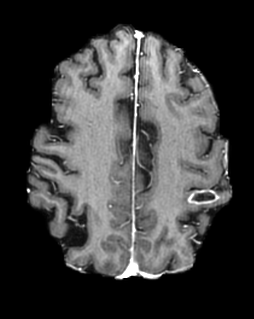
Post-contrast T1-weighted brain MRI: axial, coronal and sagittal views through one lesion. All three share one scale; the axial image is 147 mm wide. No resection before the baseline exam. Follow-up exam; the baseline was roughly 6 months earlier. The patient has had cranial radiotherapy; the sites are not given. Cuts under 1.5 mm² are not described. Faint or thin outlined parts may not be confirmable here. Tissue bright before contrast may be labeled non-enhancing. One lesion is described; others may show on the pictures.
Axial: 19 × 11 mm.
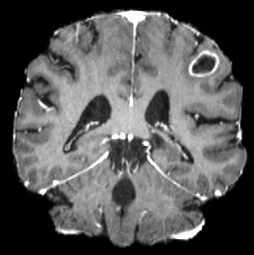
Coronal: 21 × 15 mm.
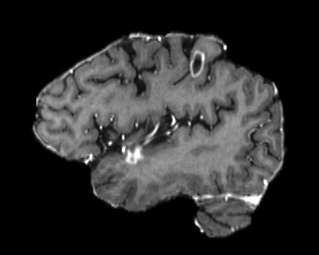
Sagittal: 16 × 11 mm.
The images show a metastatic lesion in the left frontoparietal region. Overall size: 19 × 11 mm axially, 15 mm craniocaudally; volume 1.4 mL. About 28% of the lesion does not enhance.